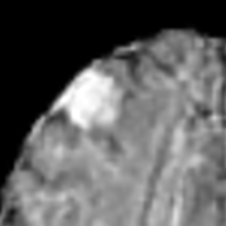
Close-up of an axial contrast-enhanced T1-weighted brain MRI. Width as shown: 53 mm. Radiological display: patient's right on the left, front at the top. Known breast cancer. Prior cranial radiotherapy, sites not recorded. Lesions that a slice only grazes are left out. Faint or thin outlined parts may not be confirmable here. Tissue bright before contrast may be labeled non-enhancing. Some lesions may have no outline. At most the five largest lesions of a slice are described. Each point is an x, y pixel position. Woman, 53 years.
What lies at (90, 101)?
There is a metastatic lesion in the right frontal lobe, measuring 15 × 14 mm.